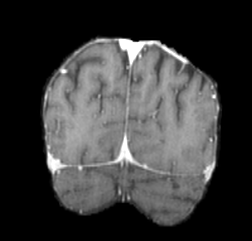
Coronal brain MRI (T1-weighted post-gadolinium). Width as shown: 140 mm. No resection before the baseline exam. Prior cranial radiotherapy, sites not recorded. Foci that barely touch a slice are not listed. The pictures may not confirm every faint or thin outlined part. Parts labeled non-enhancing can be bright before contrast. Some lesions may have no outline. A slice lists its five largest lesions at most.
- Postoperative cavity near the tentorium on the left, 10 × 6 mm.